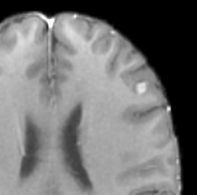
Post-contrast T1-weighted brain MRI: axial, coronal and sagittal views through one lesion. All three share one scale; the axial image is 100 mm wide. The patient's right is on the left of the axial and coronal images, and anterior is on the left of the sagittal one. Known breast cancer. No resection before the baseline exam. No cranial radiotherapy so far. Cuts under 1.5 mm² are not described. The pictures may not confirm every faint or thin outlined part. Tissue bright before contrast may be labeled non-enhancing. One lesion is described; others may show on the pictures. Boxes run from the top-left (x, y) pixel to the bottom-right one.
Axial: 8 × 6 mm, box (135, 83) to (148, 94).
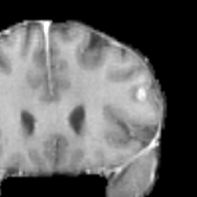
Coronal: 10 × 7 mm, box (135, 84) to (149, 101).
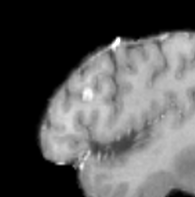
Sagittal: 8 × 7 mm, box (80, 87) to (94, 101).
- The images show an enhancing nodule in the left frontal lobe.
- Overall size: 8 × 6 mm axially, 8 mm craniocaudally; volume 0.18 mL.